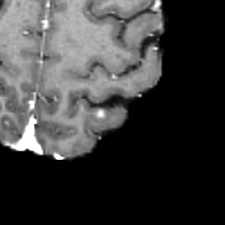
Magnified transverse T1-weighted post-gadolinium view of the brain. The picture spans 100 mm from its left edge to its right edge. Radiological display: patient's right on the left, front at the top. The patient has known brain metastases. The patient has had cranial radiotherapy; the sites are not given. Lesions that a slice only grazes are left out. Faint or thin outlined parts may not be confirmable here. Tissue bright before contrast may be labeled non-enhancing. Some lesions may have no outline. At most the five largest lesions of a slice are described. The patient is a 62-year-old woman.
- There is an enhancing lesion in the left parietal lobe, measuring 6 × 6 mm.